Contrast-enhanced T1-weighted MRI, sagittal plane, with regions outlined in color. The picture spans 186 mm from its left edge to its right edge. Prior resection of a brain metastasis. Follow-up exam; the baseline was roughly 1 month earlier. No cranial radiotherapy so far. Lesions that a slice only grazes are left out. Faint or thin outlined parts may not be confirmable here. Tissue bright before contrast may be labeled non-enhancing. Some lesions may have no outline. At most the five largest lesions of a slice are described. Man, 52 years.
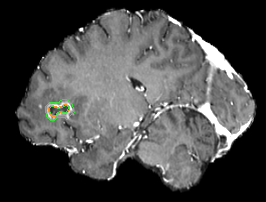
Green: tumor; orange: surgical cavity.
{"cavity": "in the right frontal lobe, 14 × 8 mm", "lesion 1": "enhancement along the surgical cavity in the right fronto-insular region, 20 mm long and up to 4 mm thick"}